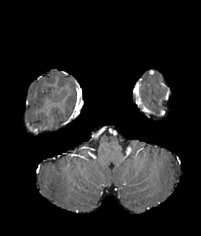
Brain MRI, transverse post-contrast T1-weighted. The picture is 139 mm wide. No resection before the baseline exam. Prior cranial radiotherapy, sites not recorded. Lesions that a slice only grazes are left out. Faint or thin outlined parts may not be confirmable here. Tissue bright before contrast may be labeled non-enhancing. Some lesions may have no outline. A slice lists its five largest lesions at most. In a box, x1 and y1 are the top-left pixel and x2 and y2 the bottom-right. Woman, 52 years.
Findings: In the left temporal region there is an enhancing metastasis, 5 mm. Position: box x1=149 y1=70 x2=154 y2=75.
Impression: Enhancing nodule in the left temporal region.